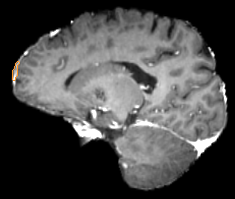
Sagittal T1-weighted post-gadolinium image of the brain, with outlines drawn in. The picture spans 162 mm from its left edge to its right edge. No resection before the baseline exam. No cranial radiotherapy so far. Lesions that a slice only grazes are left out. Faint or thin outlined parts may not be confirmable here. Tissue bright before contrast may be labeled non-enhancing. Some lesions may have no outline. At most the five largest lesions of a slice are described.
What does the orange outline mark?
A plaque-like enhancing deposit, 13 mm long and up to 3 mm thick, lies over the right frontal region.